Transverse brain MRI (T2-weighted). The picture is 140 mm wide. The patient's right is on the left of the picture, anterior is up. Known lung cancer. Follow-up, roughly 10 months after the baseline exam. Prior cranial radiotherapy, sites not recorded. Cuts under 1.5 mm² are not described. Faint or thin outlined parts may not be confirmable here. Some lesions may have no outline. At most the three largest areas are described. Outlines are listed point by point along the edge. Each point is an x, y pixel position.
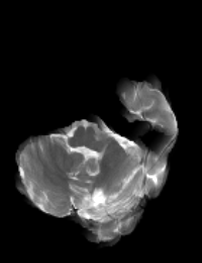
Bright signal of 23 × 19 mm borders the surgical cavity in the left cerebellar hemisphere. Extent of the bright signal: outline (90, 182) (95, 182) (97, 185) (104, 185) (109, 190) (109, 199) (106, 200) (108, 198) (108, 197) (105, 195) (104, 191) (99, 189) (98, 187) (96, 188) (94, 192) (96, 196) (94, 197) (94, 200) (92, 201) (94, 202) (94, 205) (96, 207) (98, 207) (102, 203) (105, 203) (105, 205) (95, 215) (89, 215) (87, 211) (85, 210) (86, 206) (85, 204) (82, 202) (82, 193) (88, 187) (88, 184). The surgical cavity in the right cerebellar hemisphere is bordered by 10 × 4 mm of bright signal, edema or treatment change. Extent of the bright signal: outline (23, 165) (28, 169) (28, 178) (27, 179) (25, 179) (25, 170).